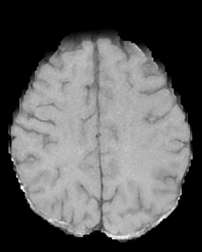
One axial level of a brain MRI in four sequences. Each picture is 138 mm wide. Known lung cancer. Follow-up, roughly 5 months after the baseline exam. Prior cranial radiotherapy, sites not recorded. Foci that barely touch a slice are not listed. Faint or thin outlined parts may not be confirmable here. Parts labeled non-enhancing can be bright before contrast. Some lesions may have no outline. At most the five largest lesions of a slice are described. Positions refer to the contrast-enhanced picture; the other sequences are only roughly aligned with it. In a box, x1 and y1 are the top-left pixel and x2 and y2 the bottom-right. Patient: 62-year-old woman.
Unenhanced T1-weighted image.
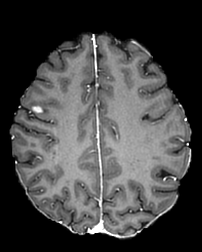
T1-weighted post-gadolinium image.
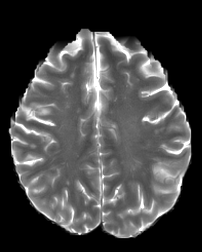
T2-weighted image.
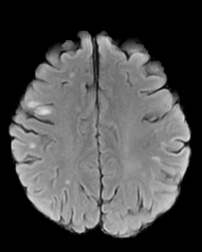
FLAIR image.
- An enhancing lesion, 10 × 6 mm, lies in the right frontal lobe. Edema of 10 × 7 mm is outlined next to it on this slice. Position: box x1=31 y1=106 x2=43 y2=114.